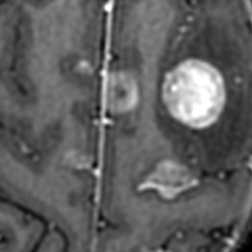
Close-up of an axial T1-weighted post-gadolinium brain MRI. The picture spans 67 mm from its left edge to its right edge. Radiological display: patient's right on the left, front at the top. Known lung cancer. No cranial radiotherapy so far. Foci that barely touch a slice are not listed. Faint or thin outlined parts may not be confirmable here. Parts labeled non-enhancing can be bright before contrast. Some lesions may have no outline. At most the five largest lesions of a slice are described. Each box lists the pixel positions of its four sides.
A faint lesion, 7 × 5 mm, lies in the right frontal lobe. In the picture: box left=64, top=150, right=90, bottom=171. There is an enhancing nodule in the right frontal lobe, measuring 6 × 4 mm. Position: box left=76, top=60, right=95, bottom=74. There is a metastasis in the left frontal lobe, measuring 12 × 10 mm. A small part of it does not enhance. In the picture: box left=108, top=71, right=140, bottom=113. A metastasis, 14 × 12 mm, lies in the left frontal lobe. Position: box left=142, top=158, right=195, bottom=201. A metastatic lesion in the left frontal lobe measures 20 × 18 mm. In the picture: box left=161, top=58, right=227, bottom=129.